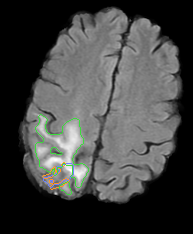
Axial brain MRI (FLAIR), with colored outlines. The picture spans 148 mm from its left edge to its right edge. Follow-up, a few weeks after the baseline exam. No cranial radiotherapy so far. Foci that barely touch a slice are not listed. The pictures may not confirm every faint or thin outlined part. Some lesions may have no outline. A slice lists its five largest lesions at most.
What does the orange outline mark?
Outlined tumor tissue, 22 × 19 mm in five parts, lies in the right parietal lobe.
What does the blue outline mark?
Postoperative cavity in the right parietal lobe, 25 × 13 mm.
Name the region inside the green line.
Edema, covering 10.9 cm² of this slice.